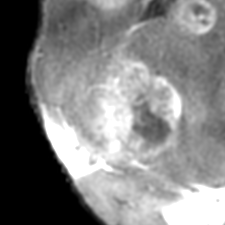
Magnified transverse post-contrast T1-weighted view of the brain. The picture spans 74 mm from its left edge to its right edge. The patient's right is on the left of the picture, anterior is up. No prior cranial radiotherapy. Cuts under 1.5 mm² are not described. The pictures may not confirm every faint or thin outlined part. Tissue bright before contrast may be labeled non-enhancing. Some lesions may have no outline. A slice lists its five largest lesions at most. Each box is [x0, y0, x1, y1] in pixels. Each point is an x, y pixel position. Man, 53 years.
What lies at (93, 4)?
A metastasis in the right temporal lobe measures 16 × 3 mm in the part shown. It has a part labeled non-enhancing.
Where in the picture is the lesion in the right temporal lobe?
Box [77, 0, 126, 10].